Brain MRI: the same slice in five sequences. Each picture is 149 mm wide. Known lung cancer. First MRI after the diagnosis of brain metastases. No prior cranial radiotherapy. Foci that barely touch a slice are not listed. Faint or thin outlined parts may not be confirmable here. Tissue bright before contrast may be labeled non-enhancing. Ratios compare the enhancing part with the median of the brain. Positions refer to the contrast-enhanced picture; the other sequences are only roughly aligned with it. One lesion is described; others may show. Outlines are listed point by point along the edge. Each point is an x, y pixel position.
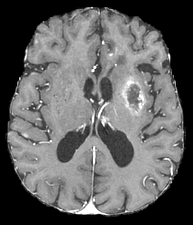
Contrast-enhanced T1-weighted image.
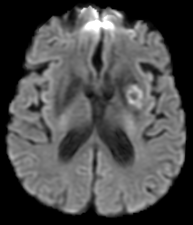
Diffusion-weighted image.
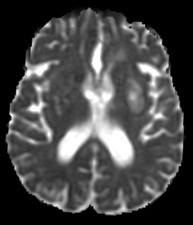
ADC map.
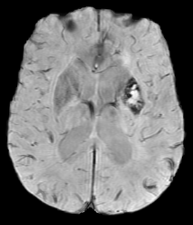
Susceptibility-weighted image.
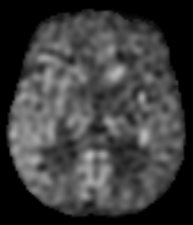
ASL perfusion image.
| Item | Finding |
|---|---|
| Lesion | enhancing lesion in the left subinsular region, 31 × 18 mm, rim-enhancing; outline 129,77 139,82 146,99 140,116 131,116 120,93 |
| ADC | ratio 1.1 |
| Perfusion | ratio 1.0 |